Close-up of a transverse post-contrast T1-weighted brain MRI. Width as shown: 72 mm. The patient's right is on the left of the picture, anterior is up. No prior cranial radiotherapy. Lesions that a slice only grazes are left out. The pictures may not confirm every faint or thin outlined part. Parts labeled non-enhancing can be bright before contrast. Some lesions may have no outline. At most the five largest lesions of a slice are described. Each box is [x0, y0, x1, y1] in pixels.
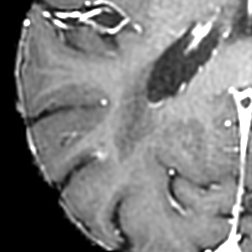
In the right parieto-occipital region there is an enhancing lesion, 4 mm. Position: box [94, 149, 108, 162].